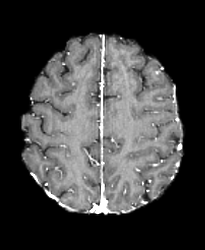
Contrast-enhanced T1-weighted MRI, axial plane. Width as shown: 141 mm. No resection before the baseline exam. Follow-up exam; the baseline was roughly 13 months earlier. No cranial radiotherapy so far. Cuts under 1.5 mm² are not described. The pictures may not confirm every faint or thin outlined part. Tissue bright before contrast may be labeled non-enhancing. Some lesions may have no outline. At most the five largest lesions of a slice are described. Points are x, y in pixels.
This slice shows two metastases. In the right frontal lobe there is an enhancing lesion, 3 mm. Position: (73, 83). In the left frontal lobe there is an enhancing metastasis, 3 mm. In the picture: (157, 72).